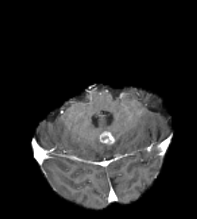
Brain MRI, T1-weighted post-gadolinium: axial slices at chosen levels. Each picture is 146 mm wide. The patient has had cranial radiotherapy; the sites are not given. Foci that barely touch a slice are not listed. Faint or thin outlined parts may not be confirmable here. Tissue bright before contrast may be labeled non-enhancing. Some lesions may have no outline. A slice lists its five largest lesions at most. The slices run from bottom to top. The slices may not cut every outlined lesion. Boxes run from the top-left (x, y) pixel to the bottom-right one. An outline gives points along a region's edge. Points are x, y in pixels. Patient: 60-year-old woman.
Slice 1: Metastasis in the cerebellum near the midline, 14 × 10 mm, outline 103,131 109,131 113,135 116,139 115,144 107,145 100,142 98,136.
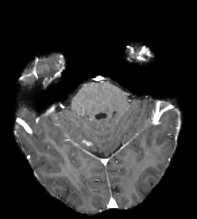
Slice 2: Metastasis near the tentorium on the right, 9 × 4 mm, outline 81,141 89,141 90,142 92,142 93,145 91,147 88,147 86,145 82,144.
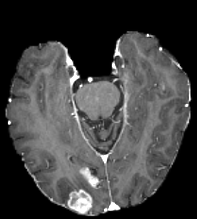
Slice 3: Metastatic lesion in the right parieto-occipital region, 21 × 19 mm, outline 80,189 88,192 94,199 92,203 92,209 86,214 69,210 68,207 68,193 75,190 79,191; enhancing lesion in the right parieto-occipital region, 21 × 10 mm, outline 82,167 89,167 89,169 91,170 91,173 94,176 96,176 98,178 98,180 100,181 97,186 98,187 101,186 101,188 94,189 89,185 88,182 78,170 81,169.
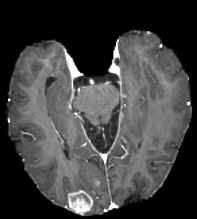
Slice 4: Lesion in the right parieto-occipital region, 21 × 18 mm, outline 78,191 86,191 94,199 94,206 85,214 71,211 68,205 68,193; enhancing metastasis in the right parieto-occipital region, 5 × 5 mm, outline 98,179 100,181 100,185 96,186 94,185 94,182.
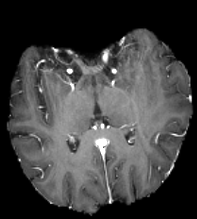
Slice 5: No metastasis is outlined at this level.
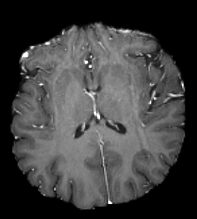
Slice 6: No metastasis recorded here.
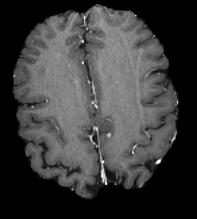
Slice 7: Enhancing nodule in the left cerebral hemisphere, 5 mm, box (107, 132) to (111, 138).
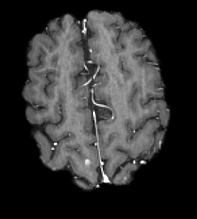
Slice 8: Enhancing nodule in the right frontoparietal region, 6 × 5 mm, outline 89,158 91,160 91,165 85,166 85,160; metastasis in the left frontoparietal region, 2 mm, box (125, 177) to (127, 179).
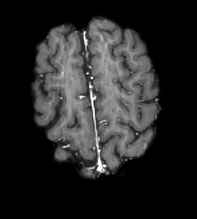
Slice 9: No metastasis recorded here.
{"metastases": "7, total 5.5 mL", "largest by volume": "21 × 18 mm in the right parieto-occipital region"}